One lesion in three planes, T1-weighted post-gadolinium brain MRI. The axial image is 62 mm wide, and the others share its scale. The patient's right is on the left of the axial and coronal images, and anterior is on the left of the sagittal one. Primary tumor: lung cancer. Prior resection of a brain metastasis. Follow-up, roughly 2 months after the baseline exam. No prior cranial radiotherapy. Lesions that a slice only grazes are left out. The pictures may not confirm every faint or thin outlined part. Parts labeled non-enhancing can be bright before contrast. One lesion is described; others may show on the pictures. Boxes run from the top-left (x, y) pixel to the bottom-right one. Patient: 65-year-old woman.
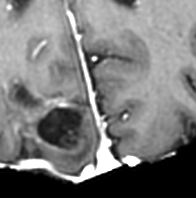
Axial: 5 mm, box (55, 99) to (68, 108).
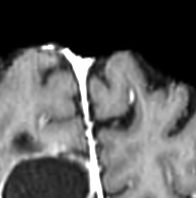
Coronal: 5 mm, box (52, 142) to (66, 153).
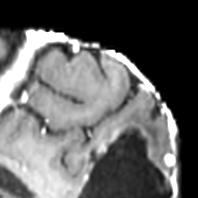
Sagittal: 3 mm, box (99, 144) to (106, 152).
Findings: There is enhancing tissue at the cavity margin in the right parietal lobe. It extends over 5 mm in the axial plane and 4 mm in height; volume 0.02 mL.